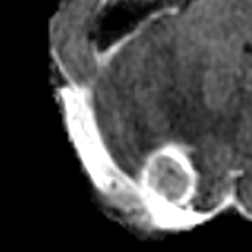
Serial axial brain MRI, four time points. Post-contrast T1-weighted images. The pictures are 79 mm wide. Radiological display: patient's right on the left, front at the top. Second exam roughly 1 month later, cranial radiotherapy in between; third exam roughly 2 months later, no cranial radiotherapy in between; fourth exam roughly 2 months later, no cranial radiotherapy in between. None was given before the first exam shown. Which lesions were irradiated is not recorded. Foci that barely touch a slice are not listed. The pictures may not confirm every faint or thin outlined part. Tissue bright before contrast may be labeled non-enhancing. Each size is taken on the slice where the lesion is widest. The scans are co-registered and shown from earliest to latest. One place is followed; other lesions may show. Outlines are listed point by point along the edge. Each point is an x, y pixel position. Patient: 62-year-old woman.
First exam: 26 × 22 mm, 3.9 mL, outline 159,139 185,139 195,145 191,156 200,174 200,191 184,211 151,199 135,186 137,167.
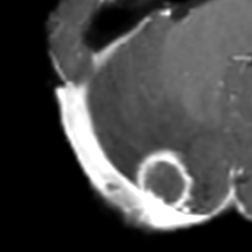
Second exam: 21 × 17 mm, 3.0 mL, outline 156,148 180,150 182,162 195,180 190,199 173,211 133,192 133,171 139,158.
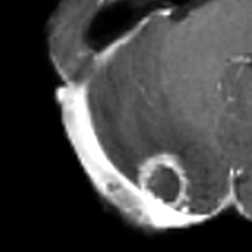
Third exam: 20 × 16 mm, 2.4 mL, outline 161,150 179,155 188,177 188,201 171,211 137,192 137,165.
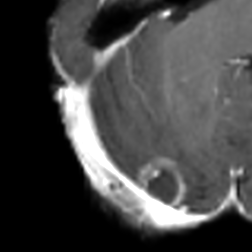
Fourth exam: 19 × 15 mm, 1.8 mL, outline 151,157 172,157 184,172 186,199 177,208 158,206 137,187 137,171.
{"lesion": "metastasis in the right cerebellar hemisphere", "second exam": "measures 21 mm, previously 26 mm (volume 3.9 to 3.0 mL)", "third exam": "measures 20 mm against 21 mm before (volume 3.0 to 2.4 mL)", "fourth exam": "measures 19 mm, previously 20 mm (volume 2.4 to 1.8 mL)"}